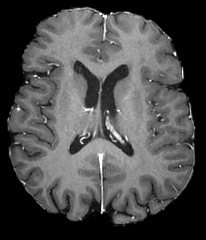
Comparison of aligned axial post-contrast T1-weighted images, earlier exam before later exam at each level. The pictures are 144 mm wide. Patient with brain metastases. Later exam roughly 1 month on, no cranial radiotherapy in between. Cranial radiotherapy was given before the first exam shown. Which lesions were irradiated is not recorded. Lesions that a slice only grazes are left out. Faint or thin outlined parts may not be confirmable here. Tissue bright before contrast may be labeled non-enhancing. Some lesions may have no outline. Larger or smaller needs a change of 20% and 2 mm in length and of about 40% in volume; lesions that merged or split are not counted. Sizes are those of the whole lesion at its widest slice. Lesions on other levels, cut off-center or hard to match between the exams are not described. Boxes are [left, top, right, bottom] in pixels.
Level 1, earlier: lesion in the right frontoparietal region, 4 mm, box [16, 107, 21, 112].
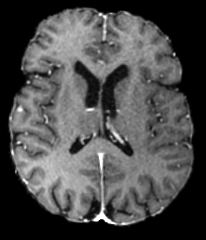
Level 1, later: the lesion in the right frontoparietal region measures 6 mm, previously 4 mm (volume 0.02 to 0.05 mL), box [16, 106, 23, 113].
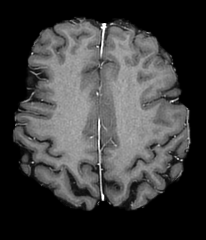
Level 2, earlier: lesion in the right frontal lobe, 2 mm, faint, box [32, 102, 34, 104].
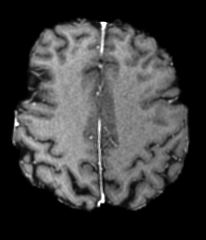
Level 2, later: the lesion in the right frontal lobe measures 4 mm, previously 2 mm (volume 0.005 to 0.01 mL), box [31, 102, 36, 106].
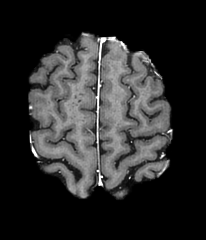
Level 3, earlier: lesion in the right frontal region, 3 mm, box [29, 105, 32, 109].
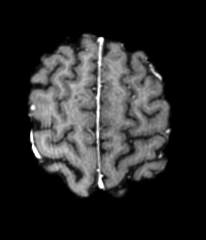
Level 3, later: the lesion in the right frontal region measures 4 mm, previously 3 mm (volume 0.02 to 0.04 mL), box [30, 105, 36, 111].
- Lesions described: three.